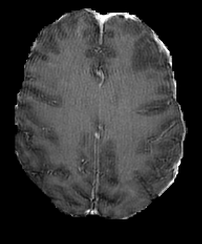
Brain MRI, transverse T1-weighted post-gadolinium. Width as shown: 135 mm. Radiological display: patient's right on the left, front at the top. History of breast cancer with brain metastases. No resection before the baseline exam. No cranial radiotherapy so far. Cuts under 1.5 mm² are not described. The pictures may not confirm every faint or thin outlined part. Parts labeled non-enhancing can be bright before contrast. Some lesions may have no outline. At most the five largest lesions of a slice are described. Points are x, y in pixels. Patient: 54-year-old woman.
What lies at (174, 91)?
A sheet-like enhancing lesion over the left frontal region measures 13 mm long and up to 2 mm thick.